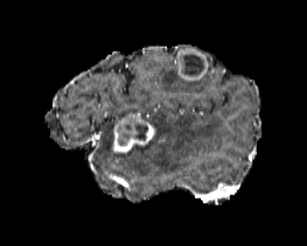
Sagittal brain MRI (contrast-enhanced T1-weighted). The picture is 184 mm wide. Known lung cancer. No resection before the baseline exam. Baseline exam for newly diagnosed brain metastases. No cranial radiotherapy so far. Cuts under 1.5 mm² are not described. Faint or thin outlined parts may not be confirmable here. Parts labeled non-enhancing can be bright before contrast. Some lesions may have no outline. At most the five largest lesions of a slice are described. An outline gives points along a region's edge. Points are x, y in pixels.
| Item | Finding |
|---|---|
| Lesions on this slice | 2 |
| Lesion 1 | centrally non-enhancing metastasis in the left cerebral hemisphere, 30 × 22 mm, rim-enhancing; outline 129,113 143,117 158,131 149,144 117,155 112,152 114,125 |
| Lesion 2 | centrally non-enhancing metastasis in the left frontoparietal region, 22 × 21 mm, rim-enhancing; outline 183,48 195,48 207,56 209,70 196,82 186,82 177,74 176,55 |